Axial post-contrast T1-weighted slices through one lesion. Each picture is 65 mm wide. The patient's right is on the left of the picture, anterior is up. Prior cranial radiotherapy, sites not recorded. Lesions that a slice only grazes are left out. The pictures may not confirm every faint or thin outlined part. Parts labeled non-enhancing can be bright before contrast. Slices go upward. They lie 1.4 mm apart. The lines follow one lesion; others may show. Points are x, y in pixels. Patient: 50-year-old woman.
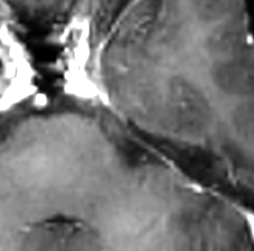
Slice 1: the lesion has no outline here.
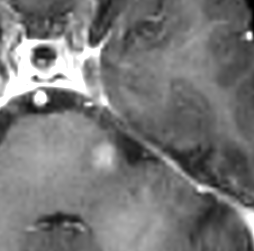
Slice 2: 6 × 5 mm, (103, 157).
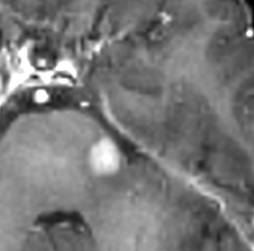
Slice 3: 10 × 9 mm, (104, 155).
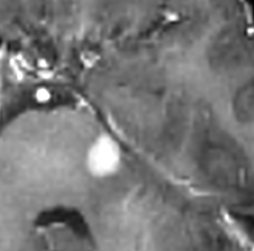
Slice 4: 12 × 9 mm, (103, 159).
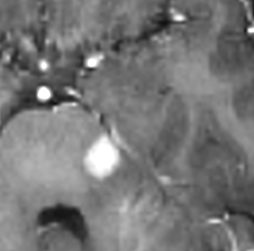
Slice 5: 12 × 10 mm, (102, 158).
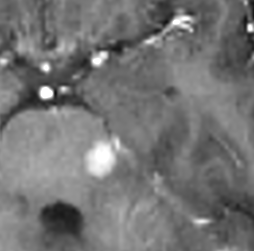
Slice 6: 10 × 9 mm, (101, 158).
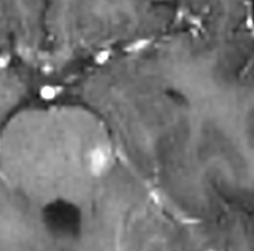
Slice 7: 9 × 6 mm, (99, 157).
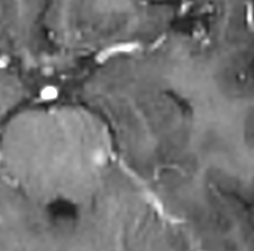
Slice 8: 5 × 4 mm, (97, 154).
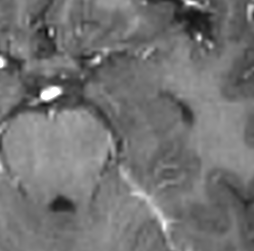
Slice 9: the lesion has no outline here.
- There is a metastatic lesion in the left side of the brainstem.
- It measures 12 × 10 mm in the axial plane and 10 mm in total height, with a volume of 0.50 mL.